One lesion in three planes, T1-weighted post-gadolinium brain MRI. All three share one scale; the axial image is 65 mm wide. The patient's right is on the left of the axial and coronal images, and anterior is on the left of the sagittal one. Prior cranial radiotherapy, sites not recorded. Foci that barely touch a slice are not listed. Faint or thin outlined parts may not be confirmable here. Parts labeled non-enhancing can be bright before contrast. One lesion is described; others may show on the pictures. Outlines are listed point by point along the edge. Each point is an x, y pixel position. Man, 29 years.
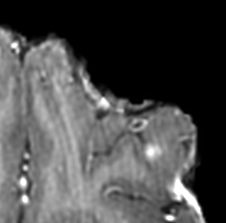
Axial: 6 × 5 mm, outline 149,143 156,143 163,149 163,155 155,161 147,161 144,156.
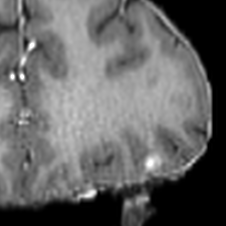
Coronal: 6 × 6 mm, outline 146,156 160,156 163,165 147,173 143,162.
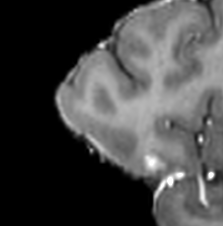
Sagittal: 6 × 5 mm, outline 148,153 161,159 159,171 148,171 144,166 143,158.
There is an enhancing lesion in the left frontal lobe. It measures 6 × 5 mm in the axial plane and 6 mm in total height, with a volume of 0.07 mL.